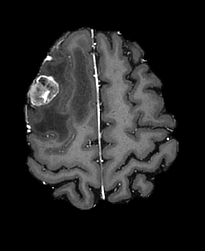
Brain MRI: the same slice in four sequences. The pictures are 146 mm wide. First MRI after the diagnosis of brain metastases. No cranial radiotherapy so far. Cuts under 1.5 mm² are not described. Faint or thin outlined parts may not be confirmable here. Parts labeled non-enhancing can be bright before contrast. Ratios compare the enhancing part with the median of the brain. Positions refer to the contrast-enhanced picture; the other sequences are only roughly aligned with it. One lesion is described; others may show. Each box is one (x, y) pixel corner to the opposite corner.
Post-contrast T1-weighted image.
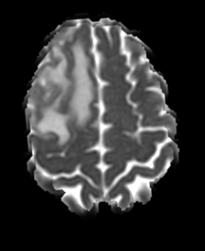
ADC map.
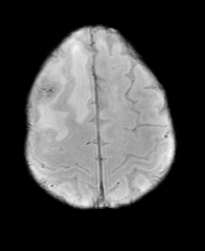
Susceptibility-weighted image.
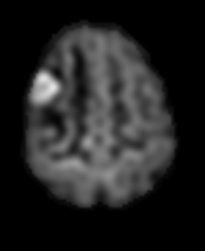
Arterial spin labeling perfusion image.
- In the right frontal lobe there is a metastasis, 25 × 20 mm. A small part of it does not enhance. Position: box (29, 75) to (60, 107).
- The ADC of the enhancing part is about 1.5 times that of brain.
- The ASL signal of the enhancing part is about 1.8 times that of brain.